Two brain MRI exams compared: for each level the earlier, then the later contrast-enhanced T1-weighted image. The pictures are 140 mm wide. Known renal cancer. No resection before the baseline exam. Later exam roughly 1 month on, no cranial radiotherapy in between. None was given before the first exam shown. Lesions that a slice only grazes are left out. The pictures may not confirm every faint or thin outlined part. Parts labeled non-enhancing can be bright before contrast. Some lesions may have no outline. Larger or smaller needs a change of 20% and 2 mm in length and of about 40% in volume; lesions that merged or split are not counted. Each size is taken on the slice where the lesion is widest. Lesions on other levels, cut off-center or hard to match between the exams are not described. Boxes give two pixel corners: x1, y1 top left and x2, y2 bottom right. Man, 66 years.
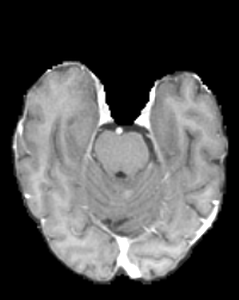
Level 1, earlier: lesion in the cerebellum near the midline, 6 mm, faint, box x1=124 y1=191 x2=132 y2=198.
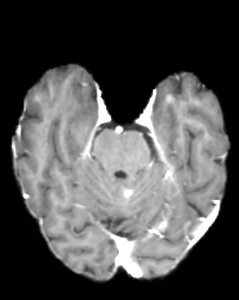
Level 1, later: the lesion in the cerebellum near the midline measures 8 mm against 6 mm before (volume 0.08 to 0.13 mL), box x1=124 y1=190 x2=134 y2=199.
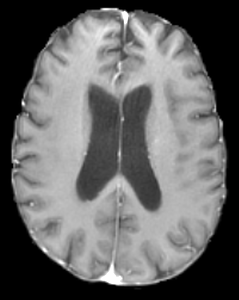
Level 2, earlier: no lesion outlined.
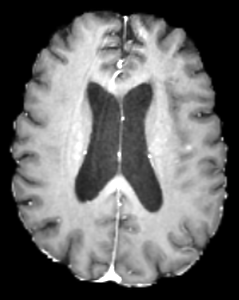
Level 2, later: the lesion in the left frontoparietal region was not there before and measures 4 mm, box x1=186 y1=145 x2=193 y2=149.
{"changes": "one new"}